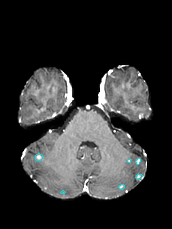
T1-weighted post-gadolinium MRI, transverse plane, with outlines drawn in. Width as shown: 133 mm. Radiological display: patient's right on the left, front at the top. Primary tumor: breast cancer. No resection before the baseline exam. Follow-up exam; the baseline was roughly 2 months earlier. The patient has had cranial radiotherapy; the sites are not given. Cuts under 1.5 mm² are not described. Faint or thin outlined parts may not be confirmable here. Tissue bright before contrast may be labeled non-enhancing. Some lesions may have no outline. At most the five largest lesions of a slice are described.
Cyan: tumor.
- An enhancing nodule, 6 × 5 mm, lies in the right cerebellar hemisphere.
- In the right cerebellar hemisphere there is a faint lesion, 3 mm.
- An enhancing nodule in the left cerebellar hemisphere measures 4 mm.
- An enhancing nodule, 5 × 4 mm, lies in the left cerebellar hemisphere.
- An enhancing nodule, 4 mm, lies in the left cerebellar hemisphere.